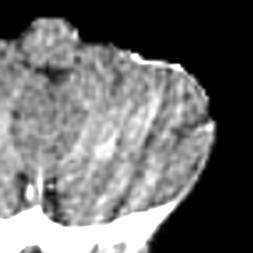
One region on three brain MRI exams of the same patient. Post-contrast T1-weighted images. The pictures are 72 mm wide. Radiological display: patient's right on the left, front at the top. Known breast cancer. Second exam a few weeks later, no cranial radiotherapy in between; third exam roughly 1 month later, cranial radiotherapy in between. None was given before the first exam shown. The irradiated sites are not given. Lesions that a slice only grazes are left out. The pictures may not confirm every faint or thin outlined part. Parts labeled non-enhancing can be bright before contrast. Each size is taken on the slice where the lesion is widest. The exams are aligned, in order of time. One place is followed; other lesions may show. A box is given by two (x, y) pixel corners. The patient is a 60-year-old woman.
First exam: 7 × 5 mm, 0.09 mL, box (96, 143)-(113, 160).
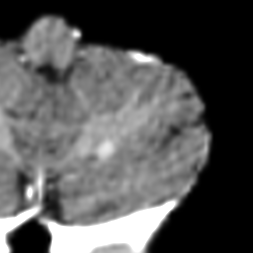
Second exam: 7 × 6 mm, 0.11 mL, box (96, 140)-(116, 160).
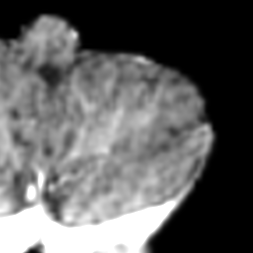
Third exam: 4 mm, 0.01 mL, box (96, 145)-(108, 153).
{"lesion": "metastasis in the left cerebellar hemisphere", "second exam": "measures 7 mm against 7 mm before (volume 0.09 to 0.11 mL)", "third exam": "is smaller: 4 mm, previously 7 mm (volume 0.11 to 0.01 mL)"}